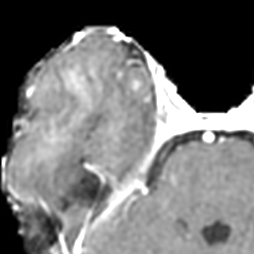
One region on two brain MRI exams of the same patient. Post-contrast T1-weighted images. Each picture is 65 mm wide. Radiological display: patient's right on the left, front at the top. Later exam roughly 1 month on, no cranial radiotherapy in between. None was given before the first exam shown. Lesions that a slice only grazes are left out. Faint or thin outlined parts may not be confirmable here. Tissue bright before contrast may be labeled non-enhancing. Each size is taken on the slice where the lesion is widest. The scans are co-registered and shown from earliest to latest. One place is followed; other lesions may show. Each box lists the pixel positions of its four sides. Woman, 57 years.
First exam: 4 mm, 0.01 mL, box left=130, top=78, right=144, bottom=89.
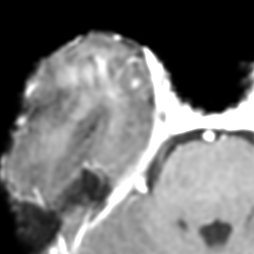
Second exam: 3 mm, 0.02 mL, box left=133, top=78, right=141, bottom=87.
The images follow a metastasis in the right temporal lobe. On the second exam, it measures 3 mm against 4 mm before (volume 0.01 to 0.02 mL).